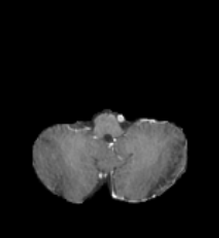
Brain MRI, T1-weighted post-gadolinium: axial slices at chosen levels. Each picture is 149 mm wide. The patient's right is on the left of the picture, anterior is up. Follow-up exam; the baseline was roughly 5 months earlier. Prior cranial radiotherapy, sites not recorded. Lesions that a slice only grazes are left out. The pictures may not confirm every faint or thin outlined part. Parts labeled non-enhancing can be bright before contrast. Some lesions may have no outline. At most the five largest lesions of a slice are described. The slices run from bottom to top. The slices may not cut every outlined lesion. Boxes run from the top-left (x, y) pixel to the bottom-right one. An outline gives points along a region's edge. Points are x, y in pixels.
Slice 1: No metastasis recorded here.
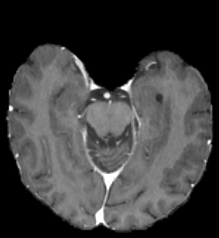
Slice 2: No metastasis recorded here.
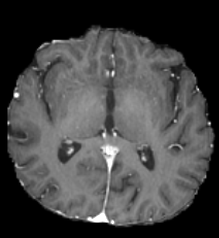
Slice 3: No lesion marked on this slice.
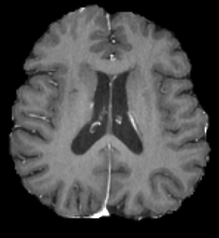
Slice 4: No metastasis recorded here.
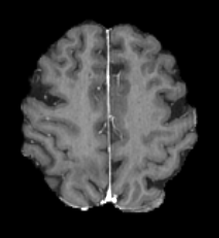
Slice 5: Faint lesion in the right frontal lobe, 3 mm, box (46, 116) to (50, 120).
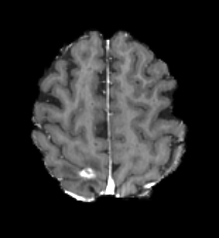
Slice 6: Enhancing tissue at the cavity margin over the right frontoparietal region, 13 mm long and up to 5 mm thick, outline 88,167 93,168 93,169 96,171 97,175 96,178 94,178 93,180 84,180 83,178 79,177 78,171 84,168 85,169 85,172 87,174 89,175 94,175 95,173 92,171 89,171; surgical cavity in the right frontoparietal region, 8 × 5 mm; outline 85,168 89,168 90,171 95,172 95,175 87,175 84,171.
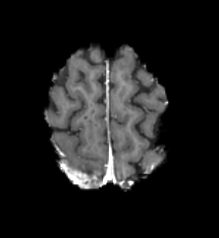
Slice 7: Enhancing tissue at the cavity margin over the right frontoparietal region, 17 mm long and up to 4 mm thick, outline 74,171 81,171 81,175 86,178 91,178 92,175 95,174 97,180 91,182 80,182 76,180; surgical cavity in the right frontoparietal region, 8 × 5 mm; outline 81,172 89,172 92,174 92,178 81,177.
- A single metastasis is outlined in the right frontal lobe: 3 mm, 0.01 mL.
- Surgical cavity in the right frontoparietal region, 12 × 8 mm, with 0.73 mL of enhancing tissue at its margin.